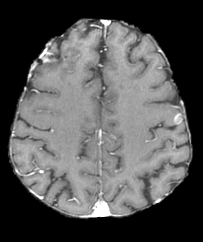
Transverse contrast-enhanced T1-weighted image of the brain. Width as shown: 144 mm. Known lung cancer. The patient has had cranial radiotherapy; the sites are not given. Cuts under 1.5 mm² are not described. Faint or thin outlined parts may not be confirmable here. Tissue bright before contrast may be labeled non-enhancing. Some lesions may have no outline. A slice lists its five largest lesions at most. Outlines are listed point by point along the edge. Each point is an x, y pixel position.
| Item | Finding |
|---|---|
| Cavity | in the right frontal lobe, 9 × 4 mm; outline 45,54 48,55 52,55 56,58 52,60 49,60 44,57 |
| Lesion 1 | enhancing tissue at the cavity margin in the right frontal lobe, 18 × 8 mm in three parts; parts at outline 42,56 50,60 55,58 58,60 56,63 43,63 41,58 and outline 46,52 52,52 54,53 56,57 51,55 47,55 and outline 62,56 66,59 66,61 64,61 62,59 |
| Lesion 2 | enhancing nodule in the left frontoparietal region, 9 × 7 mm; outline 177,113 181,113 181,116 183,118 183,121 180,125 175,125 173,122 173,118 |